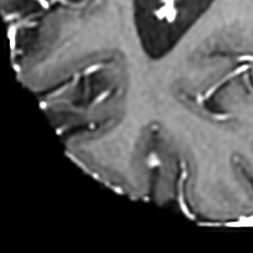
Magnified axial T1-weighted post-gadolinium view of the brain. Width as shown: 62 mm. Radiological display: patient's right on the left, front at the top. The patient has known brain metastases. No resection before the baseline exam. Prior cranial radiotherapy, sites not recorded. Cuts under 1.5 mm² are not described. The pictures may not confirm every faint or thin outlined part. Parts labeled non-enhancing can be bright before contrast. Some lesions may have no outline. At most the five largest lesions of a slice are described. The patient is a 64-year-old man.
- An enhancing lesion, 4 mm, lies in the right parieto-occipital region.